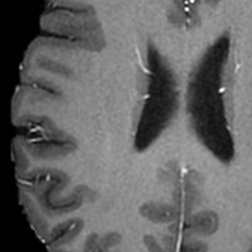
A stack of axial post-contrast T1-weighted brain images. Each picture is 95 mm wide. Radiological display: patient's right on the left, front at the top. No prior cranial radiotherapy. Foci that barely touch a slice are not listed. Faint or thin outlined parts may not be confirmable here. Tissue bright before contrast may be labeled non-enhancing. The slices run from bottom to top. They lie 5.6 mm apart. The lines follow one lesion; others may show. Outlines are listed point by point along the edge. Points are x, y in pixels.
Slice 1: the lesion has no outline here.
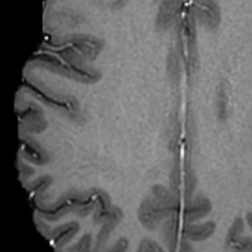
Slice 2: 14 × 7 mm, with a part labeled non-enhancing, outline 87,144 101,150 116,169 97,172 91,167 82,155.
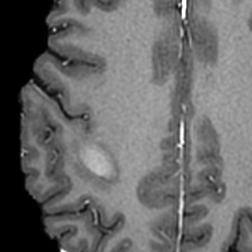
Slice 3: 23 × 11 mm, with a part labeled non-enhancing, outline 75,141 98,147 119,161 123,169 120,181 113,186 105,186 103,182 88,173 78,162 72,147.
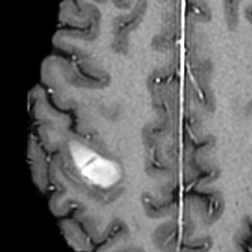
Slice 4: 26 × 13 mm, with a part labeled non-enhancing, outline 69,141 81,143 86,148 91,149 99,158 120,165 125,171 125,178 121,185 113,188 105,195 100,195 74,169 74,165 68,156 68,150 65,148 65,143.
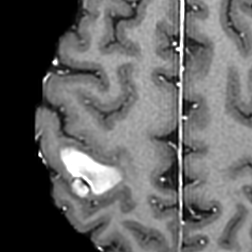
Slice 5: 25 × 17 mm, with a part labeled non-enhancing, outline 65,145 78,149 102,167 112,167 124,171 124,179 118,186 104,195 95,195 89,188 87,195 83,197 76,195 73,191 74,181 81,180 85,186 87,184 82,179 75,177 74,173 68,168 68,163 65,161.
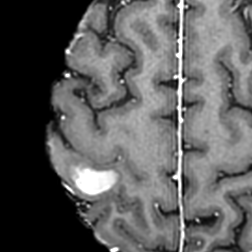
Slice 6: 13 × 10 mm, with a part labeled non-enhancing, outline 86,171 92,173 114,171 117,180 110,190 96,194 83,184.
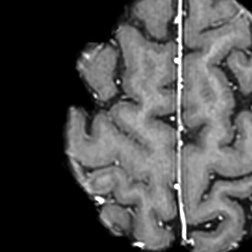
Slice 7: the lesion has no outline here.
There is a metastasis in the right frontoparietal region. Overall size: 26 × 13 mm axially, 28 mm craniocaudally; volume 4.3 mL. The part labeled non-enhancing makes up 97% of its volume.